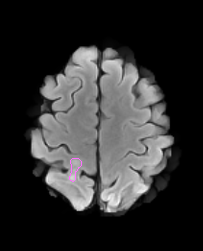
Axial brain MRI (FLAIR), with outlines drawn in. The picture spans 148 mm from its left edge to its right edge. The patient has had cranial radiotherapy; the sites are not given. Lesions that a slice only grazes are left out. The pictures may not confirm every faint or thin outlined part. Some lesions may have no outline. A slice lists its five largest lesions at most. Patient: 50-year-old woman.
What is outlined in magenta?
FLAIR-bright signal (edema or treatment change), covering 0.7 cm² of this slice.